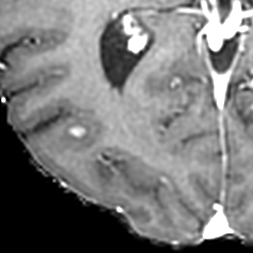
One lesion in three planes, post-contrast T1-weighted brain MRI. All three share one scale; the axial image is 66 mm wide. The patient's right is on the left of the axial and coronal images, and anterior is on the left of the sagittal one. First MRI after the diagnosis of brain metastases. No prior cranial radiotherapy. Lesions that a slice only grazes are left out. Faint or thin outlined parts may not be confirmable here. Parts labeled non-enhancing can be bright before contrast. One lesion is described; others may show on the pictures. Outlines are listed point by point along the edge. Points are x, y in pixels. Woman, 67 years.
Axial: 6 × 4 mm, outline 75,123 85,126 85,136 72,137 67,134 67,129.
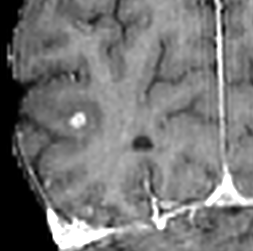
Coronal: 6 × 4 mm, outline 76,112 84,112 89,122 78,130 65,123.
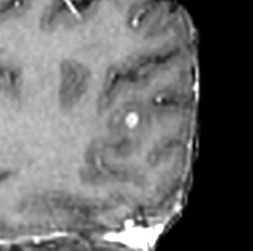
Sagittal: 5 × 5 mm, outline 127,111 140,113 136,129 122,125.
There is an enhancing metastasis in the right parieto-occipital region. Overall size: 6 × 4 mm axially, 4 mm craniocaudally; volume 0.04 mL.